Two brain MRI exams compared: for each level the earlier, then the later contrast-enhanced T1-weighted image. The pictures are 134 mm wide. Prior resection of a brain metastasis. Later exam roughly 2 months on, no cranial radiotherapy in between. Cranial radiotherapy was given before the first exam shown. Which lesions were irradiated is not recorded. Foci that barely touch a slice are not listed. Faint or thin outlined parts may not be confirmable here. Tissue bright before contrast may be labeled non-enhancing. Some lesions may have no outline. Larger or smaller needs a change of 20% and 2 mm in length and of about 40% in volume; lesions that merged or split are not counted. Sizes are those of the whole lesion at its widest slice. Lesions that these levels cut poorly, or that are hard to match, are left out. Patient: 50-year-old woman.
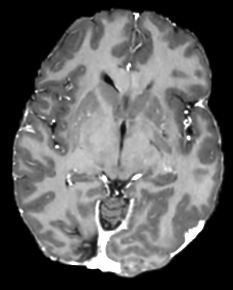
Level 1, earlier: enhancing tissue at the cavity margin near the tentorium on the right, 4 mm.
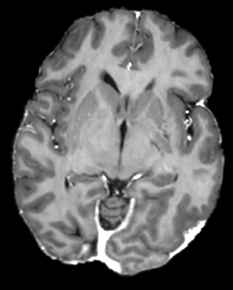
Level 1, later: the enhancement along the surgical cavity near the tentorium on the right has a volume of 0.11 mL, previously 0.03 mL.
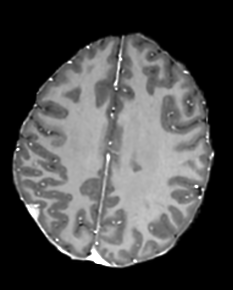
Level 2, earlier: lesion in the right parieto-occipital region, 10 mm.
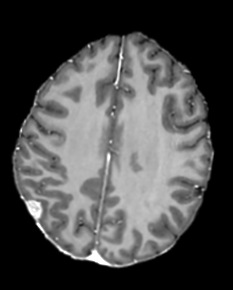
Level 2, later: the lesion in the right parieto-occipital region increased from 10 to 16 mm (volume 0.22 to 0.59 mL).
Outlined metastases on the whole exam apart from tissue at the site of surgery: one earlier, one now. Their volume is 0.59 mL, previously 0.22 mL. Among the lesions described: one larger.